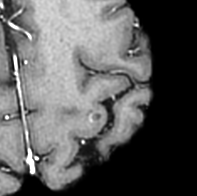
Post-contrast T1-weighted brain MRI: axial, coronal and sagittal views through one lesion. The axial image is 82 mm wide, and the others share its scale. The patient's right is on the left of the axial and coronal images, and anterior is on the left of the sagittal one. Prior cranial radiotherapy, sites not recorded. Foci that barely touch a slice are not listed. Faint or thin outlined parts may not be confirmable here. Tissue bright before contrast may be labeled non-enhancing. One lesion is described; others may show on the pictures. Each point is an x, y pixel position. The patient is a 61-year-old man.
Axial: 7 × 4 mm, faint, (92, 117).
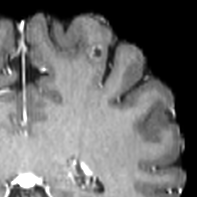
Coronal: 8 × 6 mm in three parts, faint, parts at (91, 54) and (97, 60) and (99, 46).
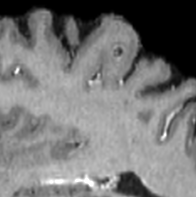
Sagittal: 8 × 7 mm in two parts, faint, parts at (113, 53) and (124, 49).
The images show enhancement along the surgical cavity in the left frontoparietal region. It extends over 7 mm in the axial plane and 7 mm in height; volume 0.07 mL.